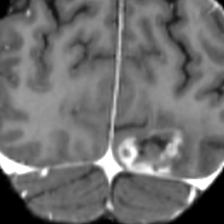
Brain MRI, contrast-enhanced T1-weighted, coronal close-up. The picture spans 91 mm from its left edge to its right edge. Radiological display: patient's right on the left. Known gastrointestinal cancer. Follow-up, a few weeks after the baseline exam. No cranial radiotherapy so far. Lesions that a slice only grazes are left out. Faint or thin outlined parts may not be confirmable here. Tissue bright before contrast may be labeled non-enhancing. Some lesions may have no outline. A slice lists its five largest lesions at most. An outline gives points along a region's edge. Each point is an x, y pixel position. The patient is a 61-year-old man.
{"cavity": "near the tentorium on the left, 26 × 21 mm; outline (162, 121) (177, 125) (180, 132) (180, 151) (173, 160) (176, 165) (162, 166) (158, 171) (145, 171) (143, 174) (142, 171) (129, 169) (138, 164) (134, 156) (137, 153) (126, 152) (122, 147) (124, 142)", "lesion 1": "enhancing tissue at the cavity margin near the tentorium on the left, 23 × 10 mm in three parts; parts at outline (122, 144) (126, 154) (137, 152) (135, 157) (137, 163) (140, 166) (130, 168) (132, 171) (120, 167) (119, 146) and outline (168, 164) (171, 165) (171, 170) (166, 175) (147, 175) (133, 171) (148, 171) (151, 169) (157, 171) and outline (145, 162) (148, 162) (150, 164) (153, 164) (154, 166) (153, 167) (153, 168) (151, 168) (149, 166) (146, 166) (145, 165)"}